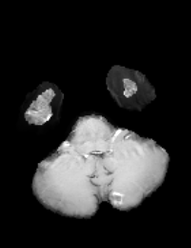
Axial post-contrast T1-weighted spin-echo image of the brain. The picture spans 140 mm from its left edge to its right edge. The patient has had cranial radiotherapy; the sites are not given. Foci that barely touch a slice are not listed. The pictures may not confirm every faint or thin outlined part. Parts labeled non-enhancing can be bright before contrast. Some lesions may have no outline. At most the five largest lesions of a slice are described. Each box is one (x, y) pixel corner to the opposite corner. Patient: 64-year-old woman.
An enhancing lesion in the left cerebellar hemisphere measures 12 × 10 mm. It has a non-enhancing center. In the picture: box (111, 190) to (125, 204).